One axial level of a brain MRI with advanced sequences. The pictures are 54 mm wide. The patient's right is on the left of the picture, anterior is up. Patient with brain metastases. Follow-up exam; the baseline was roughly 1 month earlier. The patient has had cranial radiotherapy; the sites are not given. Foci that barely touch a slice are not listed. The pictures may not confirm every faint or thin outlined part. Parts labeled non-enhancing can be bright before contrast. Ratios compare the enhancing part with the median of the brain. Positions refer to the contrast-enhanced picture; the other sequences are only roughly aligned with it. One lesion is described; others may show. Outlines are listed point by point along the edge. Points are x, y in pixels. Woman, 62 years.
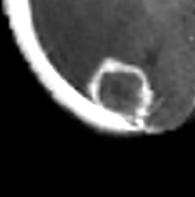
T1-weighted post-gadolinium image.
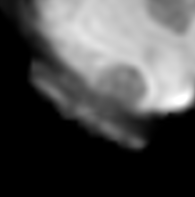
Diffusion-weighted image.
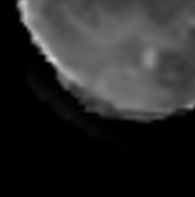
ADC map.
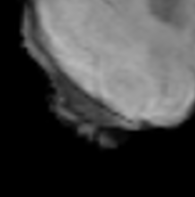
Susceptibility-weighted image.
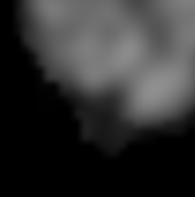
ASL perfusion image.
{"lesion": "ring-enhancing lesion in the right cerebellar hemisphere, 21 × 17 mm, rim-enhancing; outline 104,57 140,65 150,80 151,111 142,123 111,120 88,97 87,77 100,67", "ADC": "ratio 1.2", "perfusion": "ratio 1.1"}